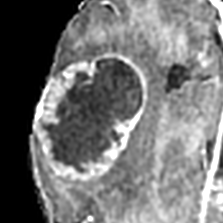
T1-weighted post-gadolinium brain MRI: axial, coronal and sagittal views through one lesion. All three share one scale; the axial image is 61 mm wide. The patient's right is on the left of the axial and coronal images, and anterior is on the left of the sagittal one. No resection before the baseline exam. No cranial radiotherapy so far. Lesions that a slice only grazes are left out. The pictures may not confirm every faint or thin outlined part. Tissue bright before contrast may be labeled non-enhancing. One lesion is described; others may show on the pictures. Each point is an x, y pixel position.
Axial: 38 × 28 mm, (84, 119).
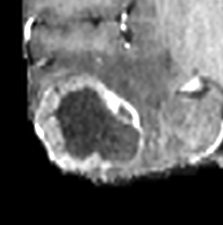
Coronal: 32 × 26 mm, (86, 127).
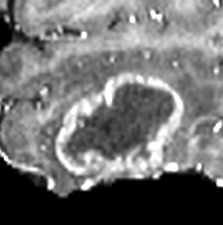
Sagittal: 38 × 28 mm, (125, 127).
There is a ring-enhancing lesion in the right temporal lobe. Overall size: 38 × 28 mm axially, 32 mm craniocaudally; volume 15 mL. About 45% of the lesion does not enhance.